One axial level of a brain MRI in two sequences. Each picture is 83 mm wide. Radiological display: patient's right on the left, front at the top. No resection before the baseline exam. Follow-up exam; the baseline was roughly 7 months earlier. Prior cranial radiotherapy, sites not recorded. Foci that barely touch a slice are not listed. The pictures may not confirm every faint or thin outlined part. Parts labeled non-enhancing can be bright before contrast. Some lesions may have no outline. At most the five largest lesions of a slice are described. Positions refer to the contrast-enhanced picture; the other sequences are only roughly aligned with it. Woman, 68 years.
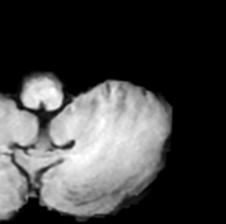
Pre-contrast T1-weighted image.
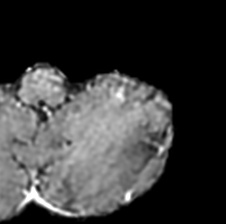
T1-weighted post-gadolinium image.
There is an enhancing lesion in the left cerebellar hemisphere, measuring 6 × 4 mm.